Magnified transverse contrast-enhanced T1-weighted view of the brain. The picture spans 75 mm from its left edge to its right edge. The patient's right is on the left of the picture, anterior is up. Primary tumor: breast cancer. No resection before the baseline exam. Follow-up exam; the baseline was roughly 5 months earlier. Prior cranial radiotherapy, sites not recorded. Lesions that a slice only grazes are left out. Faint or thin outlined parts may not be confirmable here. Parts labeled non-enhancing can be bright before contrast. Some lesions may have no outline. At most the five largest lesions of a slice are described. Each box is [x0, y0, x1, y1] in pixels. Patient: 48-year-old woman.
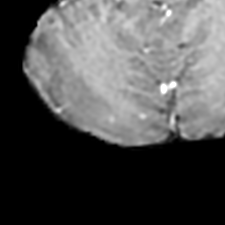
- A faint lesion in the right cerebellar hemisphere measures 3 mm. Location in the picture: box [108, 115, 115, 123].
- In the right medial cerebellum there is an enhancing metastasis, 2 mm. In the picture: box [140, 113, 146, 119].